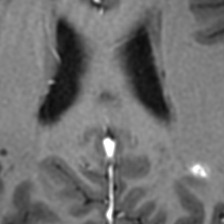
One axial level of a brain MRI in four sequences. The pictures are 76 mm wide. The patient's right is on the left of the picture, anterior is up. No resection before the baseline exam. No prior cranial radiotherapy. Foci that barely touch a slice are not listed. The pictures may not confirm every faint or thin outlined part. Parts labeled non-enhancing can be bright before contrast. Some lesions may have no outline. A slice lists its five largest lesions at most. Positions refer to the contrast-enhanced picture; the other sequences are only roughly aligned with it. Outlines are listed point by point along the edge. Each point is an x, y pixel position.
T1-weighted post-gadolinium image.
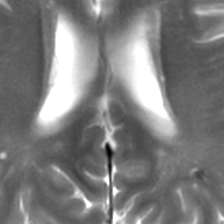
T2-weighted image.
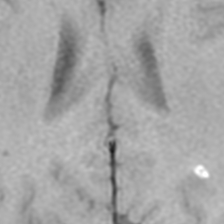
Pre-contrast T1-weighted image.
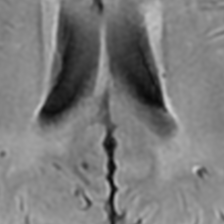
FLAIR image.
- In the right cerebral hemisphere there is a faint lesion, 8 × 4 mm. No surrounding edema is seen on this slice. Position: outline 78,153 84,153 86,155 88,155 95,162 95,170 94,171 86,171 86,169 88,168 88,162 83,156 81,158 81,160 84,163 84,167 81,167 80,165 76,162 76,155.
- In the left parietal lobe there is a metastasis, 8 × 6 mm. It has a part labeled non-enhancing. There is no edema around it at this level. Location in the picture: outline 197,161 204,161 211,168 207,180 196,178 188,171 188,166.